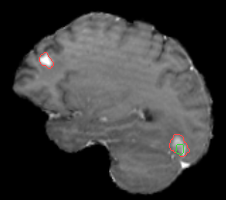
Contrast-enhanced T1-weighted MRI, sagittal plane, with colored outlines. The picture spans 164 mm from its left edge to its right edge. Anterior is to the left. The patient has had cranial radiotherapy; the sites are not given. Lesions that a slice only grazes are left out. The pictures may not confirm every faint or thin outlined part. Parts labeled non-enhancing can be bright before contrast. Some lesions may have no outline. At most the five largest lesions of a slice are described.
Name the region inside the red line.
In the left frontal lobe there is an enhancing metastasis, 12 × 8 mm. A metastasis near the tentorium on the left measures 17 × 12 mm. It has a part labeled non-enhancing.
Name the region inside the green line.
The part labeled non-enhancing, 7 × 6 mm.